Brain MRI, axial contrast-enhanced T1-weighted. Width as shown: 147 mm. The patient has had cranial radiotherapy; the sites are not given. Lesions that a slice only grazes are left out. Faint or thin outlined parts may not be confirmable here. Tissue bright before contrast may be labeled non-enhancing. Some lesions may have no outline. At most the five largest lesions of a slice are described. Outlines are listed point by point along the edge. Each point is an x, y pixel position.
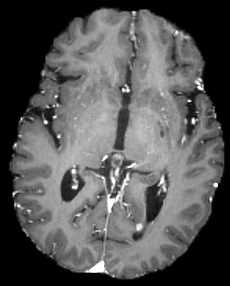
There is a metastasis in the left occipital lobe, measuring 6 × 5 mm. Position: outline 138,222 142,222 141,230 136,230 136,224.